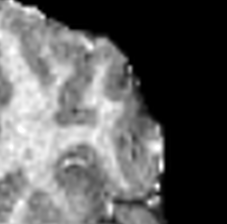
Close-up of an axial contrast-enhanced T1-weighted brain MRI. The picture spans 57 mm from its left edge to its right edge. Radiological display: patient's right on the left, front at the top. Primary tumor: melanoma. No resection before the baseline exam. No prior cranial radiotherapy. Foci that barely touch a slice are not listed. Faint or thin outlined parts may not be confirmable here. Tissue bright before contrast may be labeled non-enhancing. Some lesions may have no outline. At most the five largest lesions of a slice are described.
An enhancing metastasis at the surface of the left frontal lobe measures 5 mm.